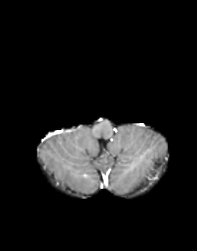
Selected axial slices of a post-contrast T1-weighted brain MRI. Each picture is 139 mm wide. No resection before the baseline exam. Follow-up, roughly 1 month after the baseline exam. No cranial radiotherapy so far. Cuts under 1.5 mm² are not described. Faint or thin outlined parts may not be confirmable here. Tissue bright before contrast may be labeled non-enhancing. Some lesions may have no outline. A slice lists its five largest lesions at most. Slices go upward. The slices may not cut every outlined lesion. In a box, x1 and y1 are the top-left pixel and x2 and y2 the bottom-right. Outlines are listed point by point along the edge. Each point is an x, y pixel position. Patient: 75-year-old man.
Slice 1: Metastasis in the right cerebellar hemisphere, 4 mm, box x1=83 y1=174 x2=88 y2=177.
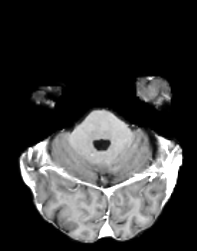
Slice 2: Lesion near the midline, 2 mm, box x1=111 y1=203 x2=113 y2=206.
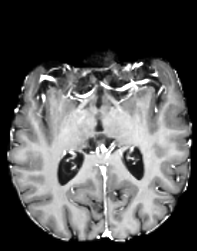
Slice 3: No metastasis is outlined at this level.
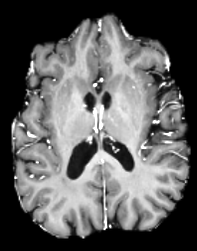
Slice 4: No lesion marked on this slice.
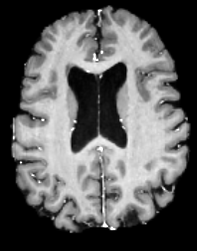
Slice 5: No lesion marked on this slice.
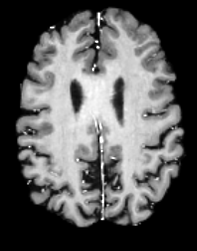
Slice 6: Enhancing lesion in the left frontal lobe, 4 mm, box x1=152 y1=108 x2=155 y2=113.
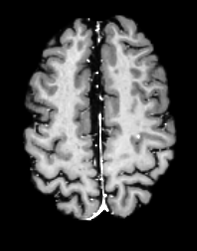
Slice 7: Metastasis in the left frontal lobe, 4 mm, box x1=136 y1=134 x2=139 y2=139.
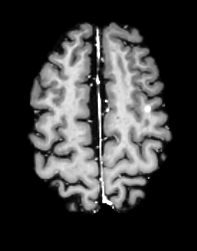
Slice 8: Enhancing metastasis in the left frontal lobe, 6 × 4 mm, box x1=144 y1=105 x2=151 y2=112.
- The exam shows five outlined metastases, 0.10 mL in all.
- The largest by volume, 6 × 4 mm, is in the left frontal lobe.